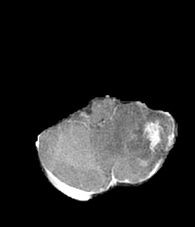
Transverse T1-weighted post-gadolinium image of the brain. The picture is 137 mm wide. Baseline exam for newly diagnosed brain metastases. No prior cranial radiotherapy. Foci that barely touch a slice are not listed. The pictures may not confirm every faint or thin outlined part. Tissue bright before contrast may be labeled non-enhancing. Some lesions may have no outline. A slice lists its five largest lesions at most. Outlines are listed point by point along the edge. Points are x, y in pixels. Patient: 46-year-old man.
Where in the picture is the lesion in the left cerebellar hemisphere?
Outline 156,120 159,121 159,123 162,126 162,130 155,126 152,126 151,128 147,127 144,129 146,125 146,123 150,123 151,122 154,123.
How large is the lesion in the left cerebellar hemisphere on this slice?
About 13 mm long and up to 3 mm thick.